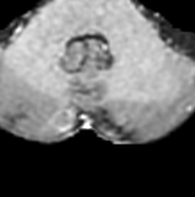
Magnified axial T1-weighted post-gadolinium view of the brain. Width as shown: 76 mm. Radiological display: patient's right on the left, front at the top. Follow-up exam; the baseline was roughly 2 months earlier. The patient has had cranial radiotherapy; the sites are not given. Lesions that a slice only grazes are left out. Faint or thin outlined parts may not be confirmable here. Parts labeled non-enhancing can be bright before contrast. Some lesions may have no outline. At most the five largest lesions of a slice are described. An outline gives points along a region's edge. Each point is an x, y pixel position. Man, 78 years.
In the right cerebellar hemisphere there is a metastatic lesion, 12 × 10 mm. It enhances as a rim around a non-enhancing center. Location in the picture: outline (56, 110) (74, 110) (76, 112) (75, 123) (69, 132) (56, 132) (48, 123) (50, 115).